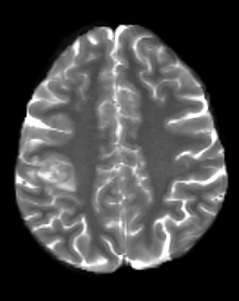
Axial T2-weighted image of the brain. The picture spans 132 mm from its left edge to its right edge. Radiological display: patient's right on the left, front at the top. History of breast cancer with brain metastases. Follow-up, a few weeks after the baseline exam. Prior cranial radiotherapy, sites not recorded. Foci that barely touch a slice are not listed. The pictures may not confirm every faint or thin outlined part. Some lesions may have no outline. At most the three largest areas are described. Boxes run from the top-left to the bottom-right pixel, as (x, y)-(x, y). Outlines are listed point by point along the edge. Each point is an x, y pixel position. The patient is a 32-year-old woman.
- Bright signal of 31 × 21 mm, edema or treatment change, lies around a 25 × 18 mm lesion in the right frontoparietal region. Extent of the bright signal: outline (68, 161) (73, 162) (73, 168) (76, 170) (76, 194) (65, 194) (63, 192) (47, 193) (44, 191) (42, 184) (33, 182) (25, 175) (26, 170) (30, 168) (31, 164) (34, 165) (34, 172) (36, 176) (41, 181) (48, 184) (58, 184) (66, 181) (72, 172) (72, 167) (68, 164).
- Bright signal of 5 × 4 mm, edema or treatment change, borders a 10 × 7 mm lesion in the right frontal lobe. Extent of the bright signal: box (56, 74)-(65, 82).